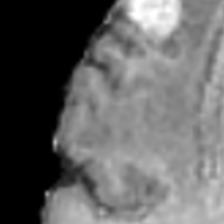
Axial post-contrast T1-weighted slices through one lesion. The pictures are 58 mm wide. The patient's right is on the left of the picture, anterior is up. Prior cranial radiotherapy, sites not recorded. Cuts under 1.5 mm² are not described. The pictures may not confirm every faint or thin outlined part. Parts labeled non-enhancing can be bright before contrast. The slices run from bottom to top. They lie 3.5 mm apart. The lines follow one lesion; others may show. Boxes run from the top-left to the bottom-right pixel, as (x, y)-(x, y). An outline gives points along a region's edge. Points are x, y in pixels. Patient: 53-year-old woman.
Slice 1: the lesion has no outline here.
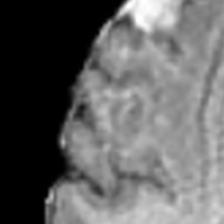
Slice 2: 3 mm, faint, box (157, 116)-(166, 125).
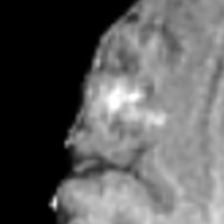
Slice 3: 19 × 11 mm, outline (121, 78) (130, 86) (144, 88) (145, 105) (165, 114) (165, 124) (129, 125) (103, 113) (100, 90).
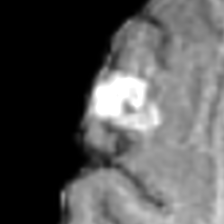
Slice 4: 20 × 16 mm, outline (117, 70) (134, 70) (148, 80) (148, 97) (163, 110) (163, 123) (156, 130) (120, 130) (92, 113) (94, 83).
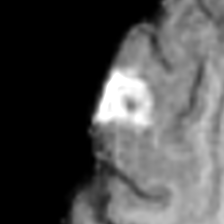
Slice 5: 18 × 16 mm, with a non-enhancing core, outline (118, 67) (136, 68) (155, 97) (155, 119) (145, 130) (102, 125) (94, 119) (103, 87).
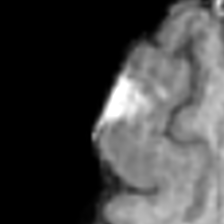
Slice 6: 14 × 11 mm, outline (125, 76) (137, 80) (149, 107) (146, 113) (130, 120) (121, 117) (118, 122) (104, 122) (103, 109) (108, 105) (111, 90).
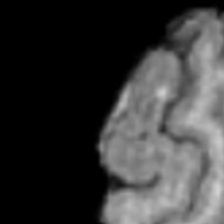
Slice 7: the lesion has no outline here.
Findings: The images show an enhancing metastasis in the right frontal lobe. It measures 20 × 16 mm in the axial plane and 18 mm in total height, with a volume of 2.2 mL. About 5% of the lesion does not enhance.